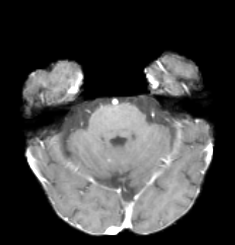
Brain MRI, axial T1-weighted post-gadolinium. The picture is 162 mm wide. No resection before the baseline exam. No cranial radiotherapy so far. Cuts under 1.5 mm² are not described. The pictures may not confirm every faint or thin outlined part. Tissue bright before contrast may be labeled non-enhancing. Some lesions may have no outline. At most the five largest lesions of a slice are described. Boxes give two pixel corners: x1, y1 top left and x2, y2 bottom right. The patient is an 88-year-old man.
Findings: A faint lesion in the right medial cerebellum measures 4 mm. Position: box x1=107 y1=158 x2=112 y2=162.
Impression: Lesion in the right medial cerebellum.